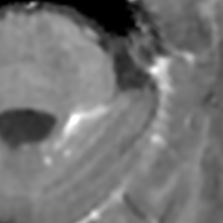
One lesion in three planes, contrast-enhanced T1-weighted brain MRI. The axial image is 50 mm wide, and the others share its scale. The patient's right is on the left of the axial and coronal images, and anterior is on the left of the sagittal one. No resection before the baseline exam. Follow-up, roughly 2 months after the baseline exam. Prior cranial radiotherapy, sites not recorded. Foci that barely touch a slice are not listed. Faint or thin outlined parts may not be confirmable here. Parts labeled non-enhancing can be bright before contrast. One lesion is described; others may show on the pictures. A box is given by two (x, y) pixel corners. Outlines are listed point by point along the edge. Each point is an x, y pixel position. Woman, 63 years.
Axial: 14 × 6 mm in two parts, parts at outline (96, 103) (107, 107) (104, 115) (81, 127) (58, 146) (63, 140) (67, 116) (78, 106) (89, 109) and box (64, 148)-(72, 157).
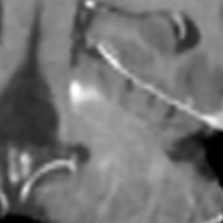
Coronal: 8 × 6 mm, box (70, 79)-(104, 107).
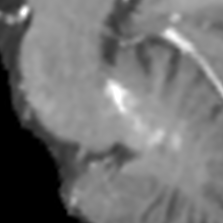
Sagittal: 18 × 6 mm in two parts, parts at outline (114, 79) (138, 99) (133, 111) (141, 114) (148, 125) (146, 135) (139, 135) (131, 121) (117, 113) (105, 95) (107, 84) and box (150, 129)-(163, 141).
{"lesion": "enhancing lesion in the left posterior fossa", "size": "14 × 6 mm axial, 15 mm high, 0.24 mL"}